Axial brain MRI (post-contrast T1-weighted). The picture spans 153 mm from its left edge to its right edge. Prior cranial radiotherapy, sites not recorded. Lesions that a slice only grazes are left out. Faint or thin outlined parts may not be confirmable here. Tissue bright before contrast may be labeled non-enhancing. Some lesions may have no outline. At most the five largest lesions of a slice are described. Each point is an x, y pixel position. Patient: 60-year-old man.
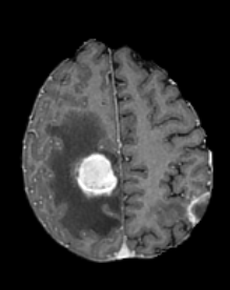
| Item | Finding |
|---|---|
| Cavity | in the left parietal lobe, 19 × 10 mm; (198, 209) |
| Lesion 1 | enhancing mass in the right cerebral hemisphere, 33 × 30 mm; (95, 176) |
| Lesion 2 | enhancing tissue at the cavity margin over the left parietal region, 23 mm from end to end in two parts; parts at (201, 197) and (187, 195) |